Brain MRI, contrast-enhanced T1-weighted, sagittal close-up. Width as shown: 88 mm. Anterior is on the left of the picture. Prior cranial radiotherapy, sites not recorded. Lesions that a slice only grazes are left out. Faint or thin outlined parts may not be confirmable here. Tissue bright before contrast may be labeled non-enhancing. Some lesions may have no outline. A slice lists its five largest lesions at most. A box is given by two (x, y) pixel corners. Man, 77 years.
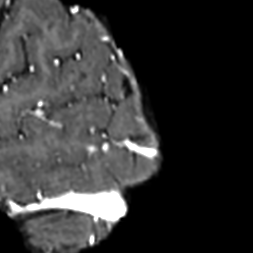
{"lesion 1": "lesion in the right temporal lobe, 3 mm, faint; box (80, 163)-(87, 171)", "lesion 2": "enhancing lesion in the right temporo-occipital region, 9 × 5 mm; box (85, 141)-(110, 153)"}